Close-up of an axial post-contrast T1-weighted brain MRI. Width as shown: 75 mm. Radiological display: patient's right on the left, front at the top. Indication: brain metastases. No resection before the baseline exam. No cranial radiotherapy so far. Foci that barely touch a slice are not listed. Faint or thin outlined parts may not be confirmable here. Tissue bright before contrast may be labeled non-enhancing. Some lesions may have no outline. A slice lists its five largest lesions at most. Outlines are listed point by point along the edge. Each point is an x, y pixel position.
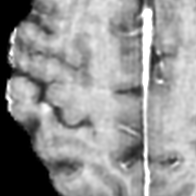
There is an enhancing metastasis in the right frontoparietal region, measuring 5 × 4 mm. Position: outline 42,102 47,102 51,108 48,115 42,113.